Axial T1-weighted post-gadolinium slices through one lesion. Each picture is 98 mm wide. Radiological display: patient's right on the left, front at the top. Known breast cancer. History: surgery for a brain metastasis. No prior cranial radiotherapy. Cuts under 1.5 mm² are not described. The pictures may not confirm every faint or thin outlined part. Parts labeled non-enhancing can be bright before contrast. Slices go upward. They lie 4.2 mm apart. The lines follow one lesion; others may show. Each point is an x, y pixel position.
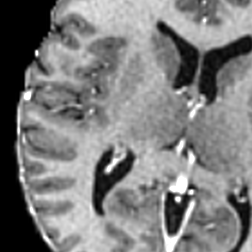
Slice 1: the lesion has no outline here.
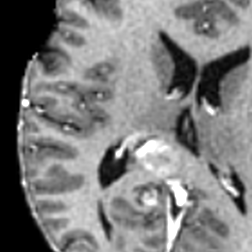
Slice 2: 11 × 7 mm, (148, 200).
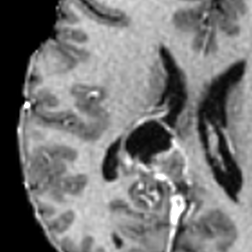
Slice 3: 12 × 8 mm, (151, 196).
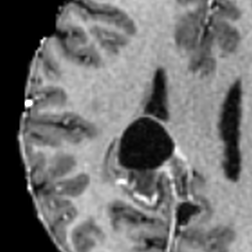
Slice 4: 18 × 11 mm in three parts, parts at (121, 180) and (149, 201) and (136, 207).
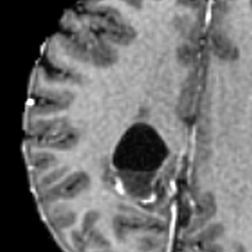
Slice 5: 24 × 8 mm in three parts, parts at (112, 167) and (118, 184) and (153, 198).
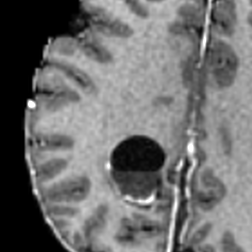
Slice 6: 25 × 11 mm in three parts, parts at (107, 163) and (118, 191) and (149, 200).
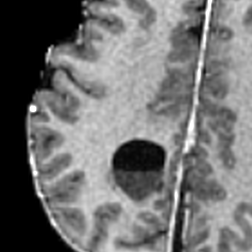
Slice 7: the lesion has no outline here.
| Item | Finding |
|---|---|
| Lesion | enhancing tissue at the cavity margin in the right parieto-occipital region |
| Size | 25 mm in the axial plane and 22 mm in height, 0.85 mL |